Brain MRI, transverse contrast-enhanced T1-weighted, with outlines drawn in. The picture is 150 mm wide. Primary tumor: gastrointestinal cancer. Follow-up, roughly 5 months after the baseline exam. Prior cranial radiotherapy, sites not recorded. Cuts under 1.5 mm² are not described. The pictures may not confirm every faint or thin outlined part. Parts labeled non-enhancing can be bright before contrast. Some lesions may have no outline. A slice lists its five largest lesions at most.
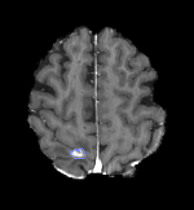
Blue: tumor.
{"lesion 1": "enhancement along the surgical cavity over the right frontoparietal region, 12 × 9 mm"}